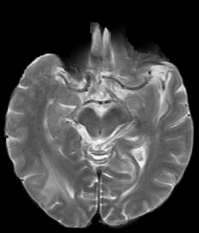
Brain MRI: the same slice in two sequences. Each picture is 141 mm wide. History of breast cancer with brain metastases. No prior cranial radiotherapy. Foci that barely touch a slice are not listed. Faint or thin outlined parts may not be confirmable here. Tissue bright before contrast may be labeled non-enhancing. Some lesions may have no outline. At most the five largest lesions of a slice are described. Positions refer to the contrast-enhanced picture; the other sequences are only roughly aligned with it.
T2-weighted image.
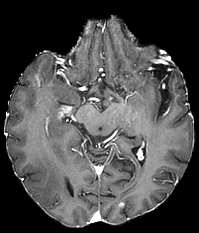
Post-contrast T1-weighted image.
In the left occipital lobe there is a metastasis, 6 × 5 mm. T2/FLAIR-bright signal around it, in keeping with edema, spans 23 × 7 mm.